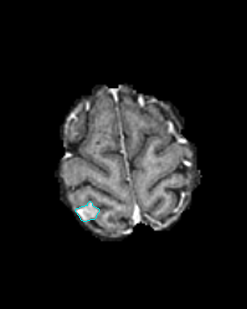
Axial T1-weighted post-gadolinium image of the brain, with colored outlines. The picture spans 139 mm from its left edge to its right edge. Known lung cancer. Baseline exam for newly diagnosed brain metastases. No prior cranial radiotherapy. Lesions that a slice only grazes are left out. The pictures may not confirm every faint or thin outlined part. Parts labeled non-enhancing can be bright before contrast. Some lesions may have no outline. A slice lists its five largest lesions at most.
Cyan: tumor.
A metastatic lesion, 13 × 11 mm, lies in the right parietal lobe.